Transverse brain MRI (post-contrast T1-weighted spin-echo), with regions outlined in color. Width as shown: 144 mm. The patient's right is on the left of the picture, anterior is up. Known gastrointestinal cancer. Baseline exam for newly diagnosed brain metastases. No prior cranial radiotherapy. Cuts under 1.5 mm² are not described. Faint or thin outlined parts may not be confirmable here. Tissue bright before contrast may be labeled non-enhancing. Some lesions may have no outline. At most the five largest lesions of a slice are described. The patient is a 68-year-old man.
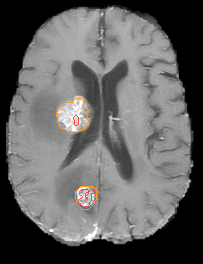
Orange: tumor; red: non-enhancing core.
Findings: Two lesions are outlined on this slice. In the right cerebral hemisphere there is an enhancing mass, 25 × 23 mm. A small part of it does not enhance. A metastatic lesion, 17 × 15 mm, lies in the right parietal lobe. It is ring-enhancing.